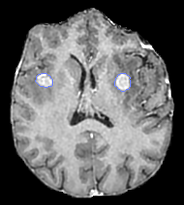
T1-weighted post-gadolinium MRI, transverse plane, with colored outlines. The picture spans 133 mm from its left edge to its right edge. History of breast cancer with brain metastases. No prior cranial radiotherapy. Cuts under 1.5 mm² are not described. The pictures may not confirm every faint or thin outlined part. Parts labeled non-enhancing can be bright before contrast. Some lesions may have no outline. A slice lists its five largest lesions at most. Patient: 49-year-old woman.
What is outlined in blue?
A metastasis in the right fronto-insular region measures 13 × 10 mm. In the left subinsular region there is an enhancing lesion, 13 × 11 mm.